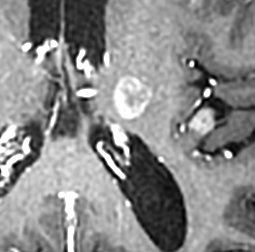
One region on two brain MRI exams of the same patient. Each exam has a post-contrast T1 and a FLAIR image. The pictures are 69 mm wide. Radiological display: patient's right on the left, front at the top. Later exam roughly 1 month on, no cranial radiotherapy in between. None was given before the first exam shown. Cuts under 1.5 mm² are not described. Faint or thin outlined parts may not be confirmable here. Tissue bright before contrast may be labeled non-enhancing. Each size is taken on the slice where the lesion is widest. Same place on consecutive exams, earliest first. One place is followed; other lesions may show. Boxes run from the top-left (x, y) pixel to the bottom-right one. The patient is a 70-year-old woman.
First exam: 13 × 11 mm, 0.71 mL, box (113, 77) to (152, 121).
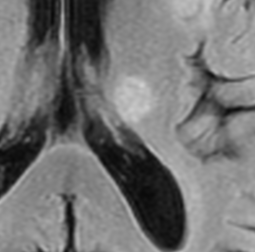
First exam, FLAIR: edema 8 × 2 mm at this level, 0.20 mL in all.
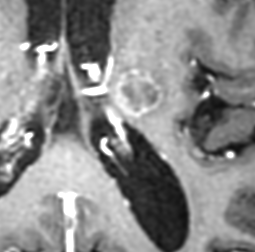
Second exam: 14 × 12 mm, 1.1 mL, box (116, 69) to (163, 119).
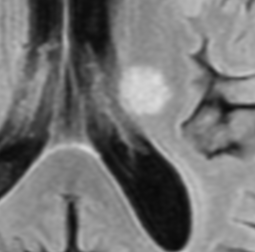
Second exam, FLAIR: edema 16 × 11 mm at this level, 1.0 mL in all.
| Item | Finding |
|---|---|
| Lesion | lesion in the left subinsular region |
| Second exam | measures 14 mm, previously 13 mm (volume 0.71 to 1.1 mL) |
| Edema | increased, 0.20 to 1.0 mL |